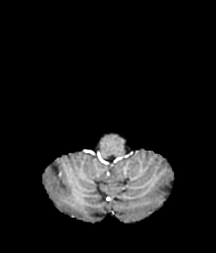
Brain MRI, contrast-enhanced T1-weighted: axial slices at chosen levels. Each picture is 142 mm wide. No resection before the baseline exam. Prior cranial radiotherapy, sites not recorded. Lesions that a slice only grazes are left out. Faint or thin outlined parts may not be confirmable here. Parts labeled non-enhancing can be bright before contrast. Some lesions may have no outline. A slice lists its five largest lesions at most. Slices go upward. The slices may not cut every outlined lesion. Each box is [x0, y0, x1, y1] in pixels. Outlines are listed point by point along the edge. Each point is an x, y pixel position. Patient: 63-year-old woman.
Slice 1: No metastasis is outlined at this level.
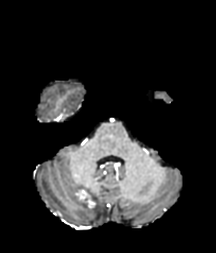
Slice 2: Enhancing metastasis in the right cerebellar hemisphere, 17 × 10 mm, outline 78,189 85,189 97,203 93,209 82,203 74,195.
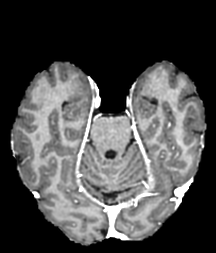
Slice 3: Enhancing lesion in the left temporal lobe, 2 mm, box [173, 108, 176, 111].
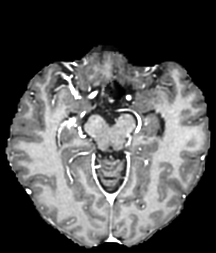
Slice 4: No metastasis is outlined at this level.
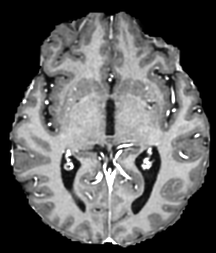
Slice 5: No metastasis recorded here.
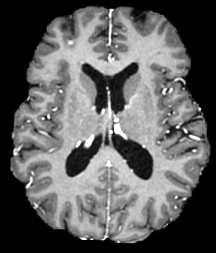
Slice 6: Enhancing nodule in the right frontal lobe, 5 mm, box [67, 40, 73, 45].
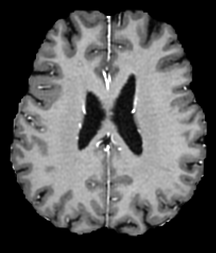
Slice 7: Poorly enhancing lesion in the right frontal lobe, 3 mm, box [78, 63, 82, 66].
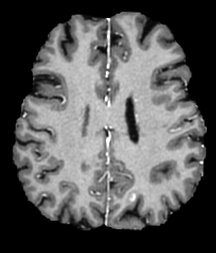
Slice 8: Enhancing lesion in the left parietal lobe, 7 × 5 mm, outline 133,193 136,193 136,201 130,202 128,198 131,197.
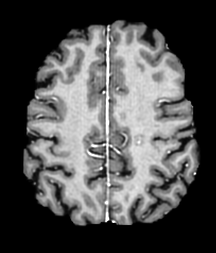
Slice 9: Faint lesion in the left frontoparietal region, 5 mm, box [138, 137, 141, 144].
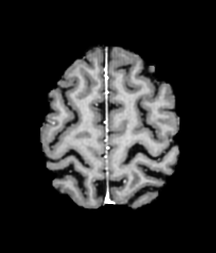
Slice 10: No metastasis is outlined at this level.
{"metastases": "6, total 0.80 mL", "largest by volume": "17 × 10 mm in the right cerebellar hemisphere", "compartments": "5 supratentorial, 1 infratentorial"}